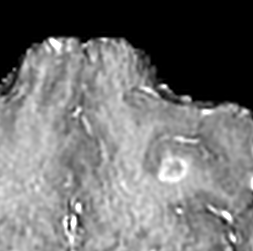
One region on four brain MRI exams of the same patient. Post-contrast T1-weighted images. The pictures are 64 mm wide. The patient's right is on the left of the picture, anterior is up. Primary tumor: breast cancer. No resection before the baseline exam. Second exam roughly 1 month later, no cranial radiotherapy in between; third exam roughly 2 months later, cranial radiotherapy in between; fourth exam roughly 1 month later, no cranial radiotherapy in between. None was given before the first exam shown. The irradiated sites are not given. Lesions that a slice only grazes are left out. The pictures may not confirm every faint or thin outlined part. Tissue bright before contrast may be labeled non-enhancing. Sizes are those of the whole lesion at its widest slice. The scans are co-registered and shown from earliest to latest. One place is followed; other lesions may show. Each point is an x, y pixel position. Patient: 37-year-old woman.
First exam: 10 × 8 mm, 0.23 mL, (173, 169).
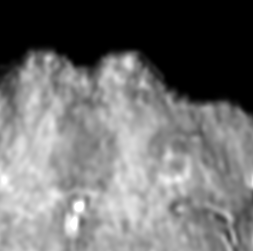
Second exam: 11 × 7 mm, 0.35 mL, (174, 172).
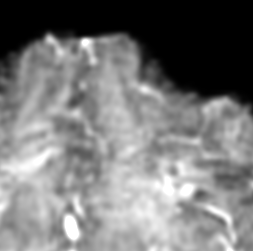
Third exam: 7 × 6 mm, 0.12 mL, (167, 171).
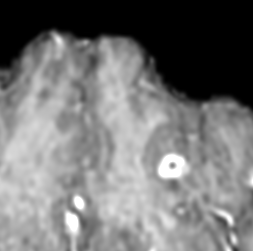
Fourth exam: 10 × 8 mm, 0.29 mL, (169, 168).
Target: a lesion in the left frontal lobe. On the second exam, it measures 11 mm against 10 mm before (volume 0.23 to 0.35 mL). On the third exam, it decreased from 11 to 7 mm (volume 0.35 to 0.12 mL). On the fourth exam, it increased from 7 to 10 mm (volume 0.12 to 0.29 mL).